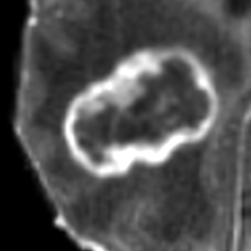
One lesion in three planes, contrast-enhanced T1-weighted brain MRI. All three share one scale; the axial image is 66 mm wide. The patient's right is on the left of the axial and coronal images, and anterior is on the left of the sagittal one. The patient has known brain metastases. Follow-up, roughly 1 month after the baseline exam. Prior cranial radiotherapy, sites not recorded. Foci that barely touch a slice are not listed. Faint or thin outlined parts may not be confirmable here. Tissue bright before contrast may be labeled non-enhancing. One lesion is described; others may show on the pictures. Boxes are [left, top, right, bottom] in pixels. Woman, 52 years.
Axial: 44 × 30 mm, box [63, 47, 218, 178].
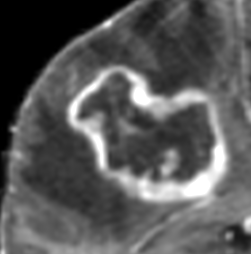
Coronal: 46 × 36 mm, box [66, 66, 229, 205].
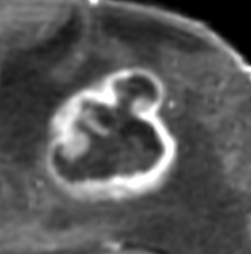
Sagittal: 40 × 35 mm, box [44, 68, 178, 202].
{"lesion": "ring-enhancing lesion in the right cerebral hemisphere", "size": "44 × 30 mm axial, 36 mm high, 26 mL", "non-enhancing core": "46%"}